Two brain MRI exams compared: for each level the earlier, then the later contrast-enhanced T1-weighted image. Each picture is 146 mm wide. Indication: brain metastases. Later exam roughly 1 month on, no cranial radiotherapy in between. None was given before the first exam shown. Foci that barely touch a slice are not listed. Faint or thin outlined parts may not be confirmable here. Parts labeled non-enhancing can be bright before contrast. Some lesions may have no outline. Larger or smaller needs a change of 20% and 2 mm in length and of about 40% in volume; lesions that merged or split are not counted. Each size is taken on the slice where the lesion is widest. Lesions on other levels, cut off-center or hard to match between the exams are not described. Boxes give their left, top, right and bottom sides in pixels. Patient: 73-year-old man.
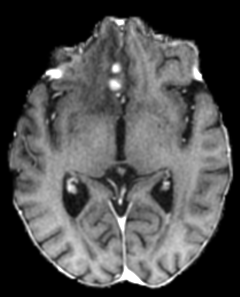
Level 1, earlier: lesion in the left parieto-occipital region, 6 mm, box left=166, top=215, right=170, bottom=224.
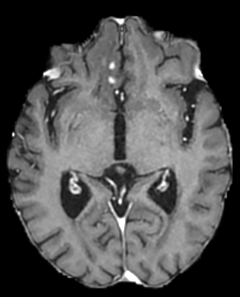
Level 1, later: the lesion in the left parieto-occipital region has no outline now; it measured 6 mm.
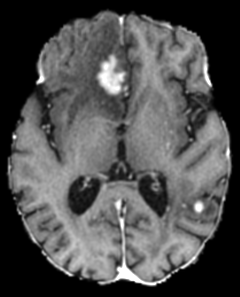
Level 2, earlier: lesion in the right cerebral hemisphere, 25 mm, box left=97, top=55, right=127, bottom=96; lesion in the left deep gray matter, 5 mm, faint, box left=167, top=142, right=170, bottom=148.
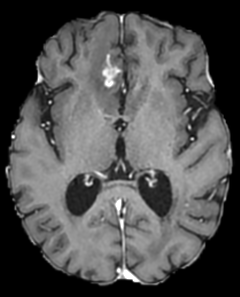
Level 2, later: the lesion in the right cerebral hemisphere measures 20 mm against 25 mm before (volume 2.9 to 1.1 mL), box left=102, top=54, right=123, bottom=87; the lesion in the left deep gray matter has no outline now; it measured 5 mm.
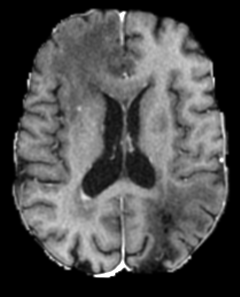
Level 3, earlier: lesion in the right parietal lobe, 12 mm, box left=80, top=189, right=92, bottom=208.
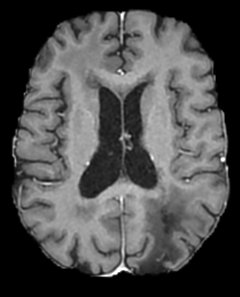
Level 3, later: the lesion in the right parietal lobe has no outline now; it measured 12 mm.
Findings: Among the lesions described: three no longer outlined.